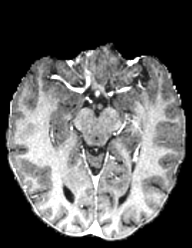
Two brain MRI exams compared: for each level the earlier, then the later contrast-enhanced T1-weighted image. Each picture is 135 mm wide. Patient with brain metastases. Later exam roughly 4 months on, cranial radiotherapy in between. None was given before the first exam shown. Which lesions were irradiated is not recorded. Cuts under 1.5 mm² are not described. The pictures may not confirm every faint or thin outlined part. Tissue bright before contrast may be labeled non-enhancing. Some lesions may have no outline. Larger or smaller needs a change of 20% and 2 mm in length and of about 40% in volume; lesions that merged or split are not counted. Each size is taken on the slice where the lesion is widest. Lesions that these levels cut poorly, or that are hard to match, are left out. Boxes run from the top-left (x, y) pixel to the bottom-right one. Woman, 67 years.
Level 1, earlier: lesion in the right occipital lobe, 4 mm, faint, box (67, 225) to (72, 229).
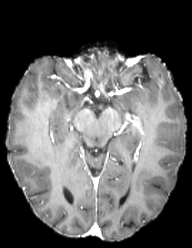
Level 1, later: the lesion in the right occipital lobe has no outline now; it measured 4 mm.
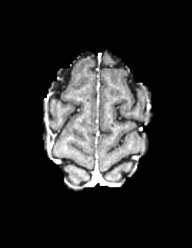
Level 2, earlier: lesion in the right frontal lobe, 3 mm, box (80, 119) to (82, 123).
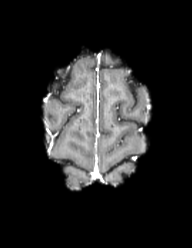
Level 2, later: the lesion in the right frontal lobe has grown from 3 to 6 mm (volume 0.004 to 0.04 mL), box (77, 117) to (80, 123).
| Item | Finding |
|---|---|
| Changes | one larger, one no longer outlined |